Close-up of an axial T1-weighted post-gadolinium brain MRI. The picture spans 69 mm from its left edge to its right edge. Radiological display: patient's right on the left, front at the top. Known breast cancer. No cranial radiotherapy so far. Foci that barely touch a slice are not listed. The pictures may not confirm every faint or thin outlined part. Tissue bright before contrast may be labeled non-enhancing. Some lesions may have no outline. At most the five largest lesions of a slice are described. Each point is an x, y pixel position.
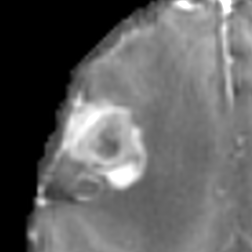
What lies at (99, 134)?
There is an enhancing metastasis in the right frontal lobe, measuring 28 × 23 mm. It has a non-enhancing center.